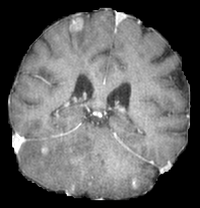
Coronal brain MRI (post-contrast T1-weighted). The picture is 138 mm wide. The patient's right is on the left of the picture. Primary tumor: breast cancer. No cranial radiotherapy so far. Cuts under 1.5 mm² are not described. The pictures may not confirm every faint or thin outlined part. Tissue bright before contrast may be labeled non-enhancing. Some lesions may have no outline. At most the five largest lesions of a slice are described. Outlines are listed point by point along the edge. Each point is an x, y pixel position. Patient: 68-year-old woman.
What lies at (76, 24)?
In the right frontoparietal region there is an enhancing lesion, 12 × 10 mm.
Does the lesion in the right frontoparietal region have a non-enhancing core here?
No non-enhancing core is outlined in it.
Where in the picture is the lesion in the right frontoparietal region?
Outline 76,17 83,19 83,28 80,32 75,33 70,30 69,25 72,19.